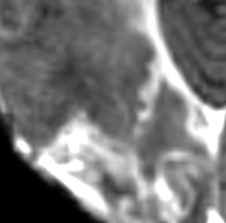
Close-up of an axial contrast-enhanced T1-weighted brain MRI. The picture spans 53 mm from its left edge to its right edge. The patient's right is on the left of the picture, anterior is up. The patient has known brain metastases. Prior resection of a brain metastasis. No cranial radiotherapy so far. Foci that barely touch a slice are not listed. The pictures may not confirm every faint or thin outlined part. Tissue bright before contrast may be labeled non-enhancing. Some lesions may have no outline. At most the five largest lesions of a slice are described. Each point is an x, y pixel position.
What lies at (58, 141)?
In the right temporo-occipital region there is enhancement along the surgical cavity, 12 × 5 mm in two parts.